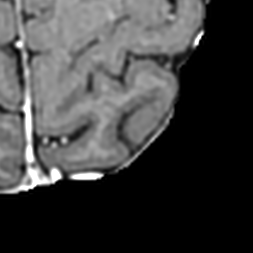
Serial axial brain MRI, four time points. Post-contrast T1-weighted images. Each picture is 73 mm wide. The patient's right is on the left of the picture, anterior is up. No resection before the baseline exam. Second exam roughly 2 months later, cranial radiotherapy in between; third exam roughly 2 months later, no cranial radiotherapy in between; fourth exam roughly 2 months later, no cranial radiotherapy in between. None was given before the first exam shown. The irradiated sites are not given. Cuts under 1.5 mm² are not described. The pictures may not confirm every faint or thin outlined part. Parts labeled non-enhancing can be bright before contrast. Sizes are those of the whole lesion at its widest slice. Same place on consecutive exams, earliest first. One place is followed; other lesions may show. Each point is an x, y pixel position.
First exam: no lesion outlined at this place.
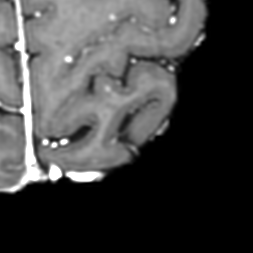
Second exam: 2 mm, 0.009 mL, (69, 58).
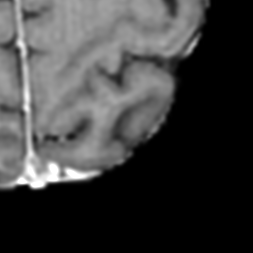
Third exam: no lesion outlined at this place.
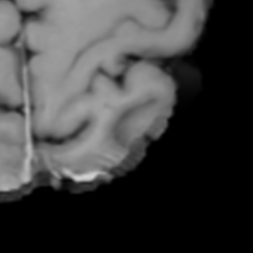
Fourth exam: no lesion outlined at this place.
- The images follow a metastasis in the left frontoparietal region.
- On the second exam, it is new, measuring 2 mm.
- On the third exam, it is no longer outlined (previously 2 mm).
- On the fourth exam, it still has no outline.